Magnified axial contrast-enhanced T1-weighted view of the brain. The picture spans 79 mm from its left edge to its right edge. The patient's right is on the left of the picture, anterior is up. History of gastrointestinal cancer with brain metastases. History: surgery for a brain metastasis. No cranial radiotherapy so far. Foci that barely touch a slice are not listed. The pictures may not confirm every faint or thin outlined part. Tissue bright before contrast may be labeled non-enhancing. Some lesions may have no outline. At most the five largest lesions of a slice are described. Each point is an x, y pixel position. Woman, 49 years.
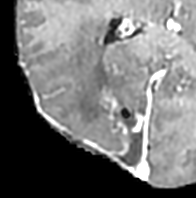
- Postoperative cavity near the tentorium on the right, 28 × 17 mm. Position: (130, 124).
- Enhancing tissue at the cavity margin, 10 × 8 mm, lies in the right parieto-occipital region. In the picture: (107, 95).